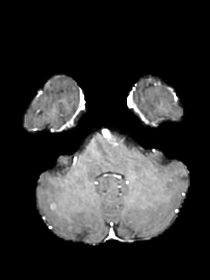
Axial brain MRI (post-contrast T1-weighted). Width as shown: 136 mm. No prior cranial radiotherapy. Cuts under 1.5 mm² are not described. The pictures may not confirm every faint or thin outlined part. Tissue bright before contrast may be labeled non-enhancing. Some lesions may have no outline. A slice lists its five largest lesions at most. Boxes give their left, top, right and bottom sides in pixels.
{"lesion 1": "faint lesion in the right cerebellar hemisphere, 5 × 5 mm; box left=50, top=203, right=57, bottom=210"}